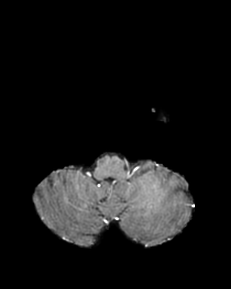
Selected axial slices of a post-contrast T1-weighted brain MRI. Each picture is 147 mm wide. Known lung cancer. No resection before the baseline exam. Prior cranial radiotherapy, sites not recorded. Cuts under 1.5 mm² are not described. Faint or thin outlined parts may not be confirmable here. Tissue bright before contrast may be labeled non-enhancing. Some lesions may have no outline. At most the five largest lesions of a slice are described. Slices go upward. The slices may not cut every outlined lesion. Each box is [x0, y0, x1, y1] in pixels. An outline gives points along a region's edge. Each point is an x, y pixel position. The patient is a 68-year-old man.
Slice 1: No metastasis recorded here.
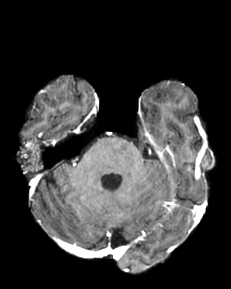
Slice 2: No metastasis is outlined at this level.
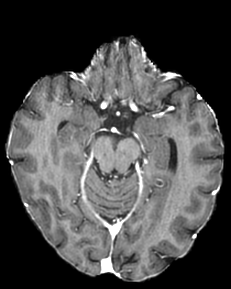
Slice 3: No lesion marked on this slice.
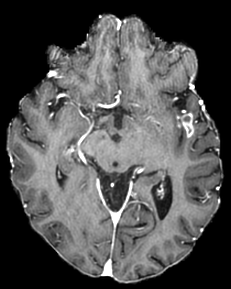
Slice 4: Enhancing tissue at the cavity margin in the left temporo-insular region, 17 × 10 mm, box [181, 112, 195, 139].
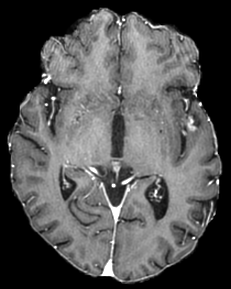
Slice 5: Enhancing tissue at the cavity margin in the left temporo-insular region, 10 × 7 mm, box [187, 117, 197, 132]; surgical cavity in the left frontotemporal region, 10 × 6 mm; box [190, 113, 201, 127].
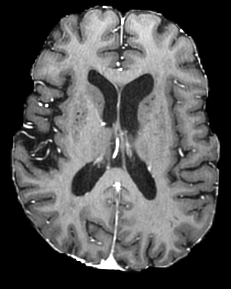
Slice 6: No lesion marked on this slice.
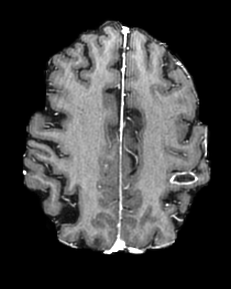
Slice 7: Enhancing lesion in the left frontoparietal region, 19 × 10 mm, box [170, 170, 199, 187].
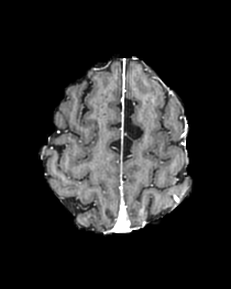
Slice 8: No metastasis recorded here.
A single metastasis is outlined in the left frontoparietal region: 19 × 10 mm, 1.4 mL. Surgical cavity in the left frontotemporal region, 10 × 6 mm, with 0.85 mL of enhancing tissue at its margin.